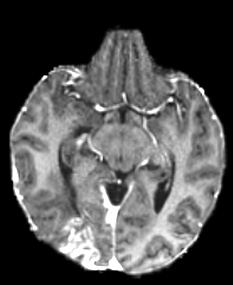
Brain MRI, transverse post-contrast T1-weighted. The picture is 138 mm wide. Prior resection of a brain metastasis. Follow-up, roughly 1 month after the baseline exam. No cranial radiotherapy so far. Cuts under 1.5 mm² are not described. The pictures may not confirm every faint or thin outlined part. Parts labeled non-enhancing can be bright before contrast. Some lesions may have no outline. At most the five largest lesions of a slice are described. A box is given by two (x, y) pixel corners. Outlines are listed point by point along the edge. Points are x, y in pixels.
Findings: There is a surgical cavity near the tentorium on the right, 5 mm on this slice. Position: box (67, 224)-(74, 229). Enhancement along the surgical cavity in the right temporo-occipital region measures 10 × 6 mm. Location in the picture: outline (74, 217) (77, 221) (77, 225) (69, 225) (67, 227) (68, 230) (63, 230) (62, 226) (64, 222).
Impression: Enhancing tissue at the cavity margin in the right temporo-occipital region.